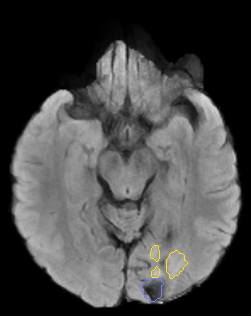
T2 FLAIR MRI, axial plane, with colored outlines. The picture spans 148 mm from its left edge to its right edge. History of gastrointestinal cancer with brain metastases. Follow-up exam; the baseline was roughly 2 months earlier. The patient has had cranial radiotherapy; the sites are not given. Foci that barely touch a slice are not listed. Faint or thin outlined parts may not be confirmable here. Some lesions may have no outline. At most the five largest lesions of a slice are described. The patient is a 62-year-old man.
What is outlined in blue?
There is a surgical cavity near the tentorium on the left, 14 × 13 mm on this slice.
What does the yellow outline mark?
FLAIR-bright signal (edema or treatment change), covering 1.7 cm² of this slice.